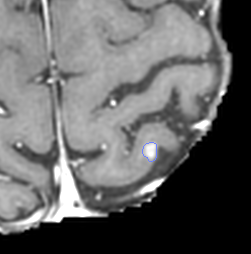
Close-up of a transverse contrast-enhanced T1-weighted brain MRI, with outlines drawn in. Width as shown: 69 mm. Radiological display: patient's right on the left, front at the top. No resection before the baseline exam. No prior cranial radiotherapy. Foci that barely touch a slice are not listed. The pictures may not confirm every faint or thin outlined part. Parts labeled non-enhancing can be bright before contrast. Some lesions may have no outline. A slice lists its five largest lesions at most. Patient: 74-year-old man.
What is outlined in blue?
An enhancing metastasis, 5 × 4 mm, lies in the left parietal lobe.